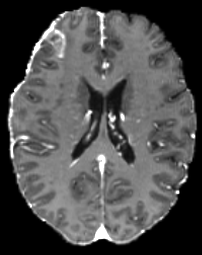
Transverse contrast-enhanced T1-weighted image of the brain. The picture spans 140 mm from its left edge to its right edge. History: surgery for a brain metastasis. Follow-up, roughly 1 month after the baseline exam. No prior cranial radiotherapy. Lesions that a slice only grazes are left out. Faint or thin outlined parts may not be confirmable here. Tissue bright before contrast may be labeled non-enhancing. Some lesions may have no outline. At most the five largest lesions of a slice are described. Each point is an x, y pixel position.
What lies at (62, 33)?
Enhancing tissue at the cavity margin in the right frontal lobe measures 22 × 13 mm in two parts.